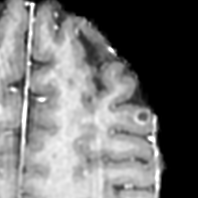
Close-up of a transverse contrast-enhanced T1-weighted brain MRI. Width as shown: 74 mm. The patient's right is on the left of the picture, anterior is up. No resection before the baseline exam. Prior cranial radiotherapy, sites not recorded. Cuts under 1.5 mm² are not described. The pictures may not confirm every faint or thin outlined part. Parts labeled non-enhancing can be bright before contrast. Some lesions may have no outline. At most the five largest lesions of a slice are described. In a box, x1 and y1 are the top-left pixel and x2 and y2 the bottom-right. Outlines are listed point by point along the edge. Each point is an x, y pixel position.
In the right frontal lobe there is an enhancing nodule, 3 mm in the part shown. Location in the picture: box x1=0 y1=108 x2=2 y2=115. An enhancing metastasis, 7 × 7 mm, lies in the left frontal lobe. It has a non-enhancing center. In the picture: outline 139,108 152,117 146,126 137,126 132,121.